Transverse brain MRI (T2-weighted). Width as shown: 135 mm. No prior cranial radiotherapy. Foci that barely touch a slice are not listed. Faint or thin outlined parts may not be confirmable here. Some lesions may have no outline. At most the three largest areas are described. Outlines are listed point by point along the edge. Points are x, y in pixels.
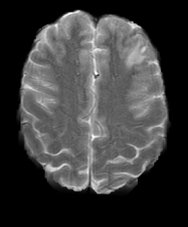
Bright signal of 27 × 20 mm, in keeping with edema, borders a 49 × 11 mm lesion over the left frontal region. Extent of the bright signal: outline 134,34 139,34 143,39 143,46 149,51 150,61 126,69 123,66 125,49 129,45 129,38. Edema of 8 × 6 mm is seen at this level, with no outlined lesion in it. Extent of the bright signal: outline 109,23 114,23 116,26 113,33 107,28.